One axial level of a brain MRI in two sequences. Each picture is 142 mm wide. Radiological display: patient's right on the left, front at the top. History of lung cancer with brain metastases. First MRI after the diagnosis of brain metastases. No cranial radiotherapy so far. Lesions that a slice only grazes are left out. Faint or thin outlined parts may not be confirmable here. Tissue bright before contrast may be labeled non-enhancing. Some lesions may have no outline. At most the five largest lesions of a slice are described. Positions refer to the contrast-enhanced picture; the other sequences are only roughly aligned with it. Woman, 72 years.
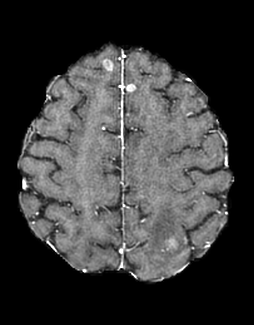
T1-weighted post-gadolinium image.
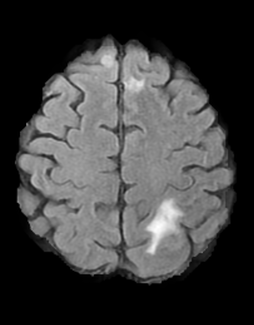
T2 FLAIR image.
Findings: This slice shows three metastases. In the right frontal lobe there is an enhancing nodule, 8 × 7 mm. T2/FLAIR-bright signal of 9 × 6 mm, in keeping with edema, is outlined beside it. An enhancing nodule, 7 × 6 mm, lies in the left frontal lobe. Surrounding edema measures 10 × 9 mm on this slice. There is an enhancing lesion in the left parietal lobe, measuring 8 × 8 mm. Surrounding edema measures 35 × 20 mm on this slice.
Impression: Multiple brain metastases.